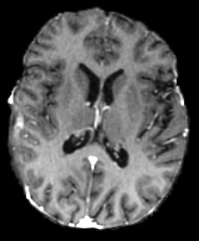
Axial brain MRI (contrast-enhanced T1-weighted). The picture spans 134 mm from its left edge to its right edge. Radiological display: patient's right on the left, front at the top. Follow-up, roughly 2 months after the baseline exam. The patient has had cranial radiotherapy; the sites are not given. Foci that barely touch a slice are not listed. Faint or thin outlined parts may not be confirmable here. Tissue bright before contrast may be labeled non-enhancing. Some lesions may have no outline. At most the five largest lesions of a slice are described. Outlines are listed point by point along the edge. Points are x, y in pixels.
There is enhancing tissue at the cavity margin in the right temporoparietal region, measuring 15 × 7 mm. Position: outline 19,114 24,116 24,129 20,129 18,136 15,136 14,126.